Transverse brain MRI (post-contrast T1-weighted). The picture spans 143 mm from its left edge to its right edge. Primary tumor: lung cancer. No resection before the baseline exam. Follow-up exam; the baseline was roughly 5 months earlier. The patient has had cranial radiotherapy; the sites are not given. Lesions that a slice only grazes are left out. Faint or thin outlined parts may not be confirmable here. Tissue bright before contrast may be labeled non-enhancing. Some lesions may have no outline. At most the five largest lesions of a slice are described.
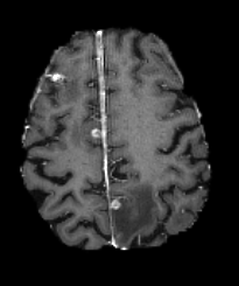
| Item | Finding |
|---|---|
| Lesions on this slice | 3 |
| Lesion 1 | enhancing nodule in the right frontal lobe, 10 × 8 mm |
| Lesion 2 | enhancing metastasis in the paramedian frontal region, 7 × 6 mm |
| Lesion 3 | enhancing nodule in the left parietal lobe, 7 × 6 mm |